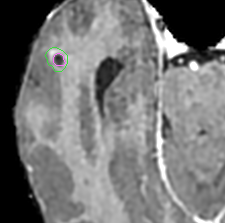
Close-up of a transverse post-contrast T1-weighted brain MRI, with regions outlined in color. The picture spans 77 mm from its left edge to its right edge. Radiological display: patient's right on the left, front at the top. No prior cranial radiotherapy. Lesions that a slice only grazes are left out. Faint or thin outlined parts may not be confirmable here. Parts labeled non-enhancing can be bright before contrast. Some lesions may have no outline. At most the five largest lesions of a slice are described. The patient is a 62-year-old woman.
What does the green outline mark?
In the right temporal lobe there is a poorly enhancing lesion, 8 × 7 mm.
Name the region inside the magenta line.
The non-enhancing core, 4 mm.